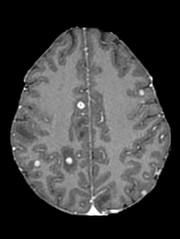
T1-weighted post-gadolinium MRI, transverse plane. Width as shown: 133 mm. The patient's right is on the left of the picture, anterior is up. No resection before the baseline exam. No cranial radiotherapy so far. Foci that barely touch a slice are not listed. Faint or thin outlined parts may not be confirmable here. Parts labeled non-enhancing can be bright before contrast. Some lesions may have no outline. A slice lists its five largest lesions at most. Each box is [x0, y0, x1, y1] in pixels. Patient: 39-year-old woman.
Findings: Six lesions are outlined on this slice. An enhancing nodule, 6 × 6 mm, lies in the right parietal lobe. Position: box [65, 157, 73, 165]. An enhancing nodule, 7 × 6 mm, lies in the right cerebral hemisphere. In the picture: box [77, 101, 85, 110]. There is an enhancing metastasis in the left parieto-occipital region, measuring 6 × 5 mm. In the picture: box [101, 209, 108, 216]. In the left frontal lobe there is an enhancing lesion, 6 × 5 mm. Location in the picture: box [139, 89, 145, 96]. There is an enhancing metastasis at the surface of the left parieto-occipital region, measuring 6 × 5 mm. In the picture: box [141, 189, 148, 197].
Impression: Multiple brain metastases.